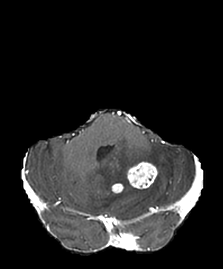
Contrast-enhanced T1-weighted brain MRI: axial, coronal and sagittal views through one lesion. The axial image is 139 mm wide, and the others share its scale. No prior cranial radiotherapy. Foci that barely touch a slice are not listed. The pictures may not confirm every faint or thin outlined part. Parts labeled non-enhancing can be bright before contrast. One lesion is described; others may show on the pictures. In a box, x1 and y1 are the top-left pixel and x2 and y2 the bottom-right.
Axial: 9 × 8 mm, box x1=111 y1=183 x2=125 y2=194.
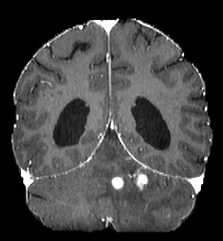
Coronal: 10 × 9 mm, box x1=111 y1=176 x2=125 y2=190.
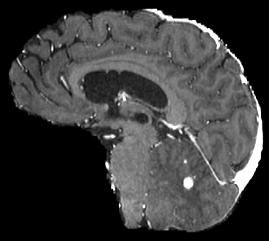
Sagittal: 9 × 8 mm, box x1=183 y1=176 x2=194 y2=190.
Findings: The images show an enhancing lesion in the cerebellum near the midline. Overall size: 9 × 8 mm axially, 8 mm craniocaudally; volume 0.26 mL.